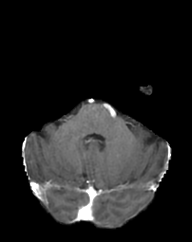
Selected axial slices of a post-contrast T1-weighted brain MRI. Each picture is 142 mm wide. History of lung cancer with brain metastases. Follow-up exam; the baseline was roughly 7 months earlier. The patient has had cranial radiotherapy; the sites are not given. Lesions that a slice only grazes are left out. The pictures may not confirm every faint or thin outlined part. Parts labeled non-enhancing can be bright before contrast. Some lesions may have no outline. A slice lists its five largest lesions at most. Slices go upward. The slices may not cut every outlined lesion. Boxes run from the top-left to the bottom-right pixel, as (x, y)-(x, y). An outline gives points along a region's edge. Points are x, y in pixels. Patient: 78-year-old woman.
Slice 1: No metastasis recorded here.
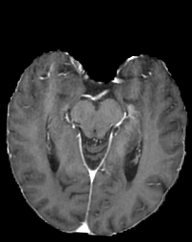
Slice 2: No lesion marked on this slice.
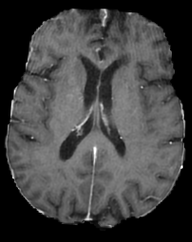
Slice 3: No metastasis is outlined at this level.
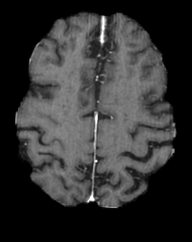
Slice 4: No lesion marked on this slice.
The exam has no outlined metastasis.